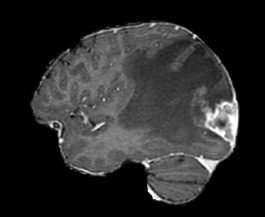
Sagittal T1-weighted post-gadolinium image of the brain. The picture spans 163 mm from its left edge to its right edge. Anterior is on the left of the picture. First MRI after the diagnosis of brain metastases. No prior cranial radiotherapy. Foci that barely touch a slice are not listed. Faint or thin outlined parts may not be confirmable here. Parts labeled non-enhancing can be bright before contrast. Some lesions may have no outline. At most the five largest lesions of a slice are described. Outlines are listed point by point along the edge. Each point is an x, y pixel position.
In the left parieto-occipital region there is an enhancing metastasis, 54 × 29 mm. A small part of it does not enhance. In the picture: outline 225,71 229,72 238,101 236,146 226,158 226,154 230,150 230,143 214,133 195,125 192,119 198,114 198,112 191,107 192,94 202,86 207,87 207,96 212,102 217,102 222,99 232,100 233,96 230,82.